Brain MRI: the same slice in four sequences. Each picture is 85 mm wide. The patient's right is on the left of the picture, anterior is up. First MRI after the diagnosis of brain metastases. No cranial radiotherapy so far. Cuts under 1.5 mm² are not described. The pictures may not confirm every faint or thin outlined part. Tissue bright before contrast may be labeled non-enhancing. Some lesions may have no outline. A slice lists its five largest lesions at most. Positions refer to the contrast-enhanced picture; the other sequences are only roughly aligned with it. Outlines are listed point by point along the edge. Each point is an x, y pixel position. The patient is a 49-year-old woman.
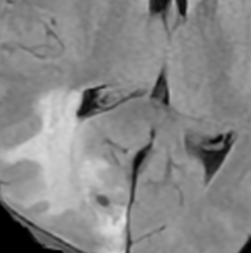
T2 FLAIR image.
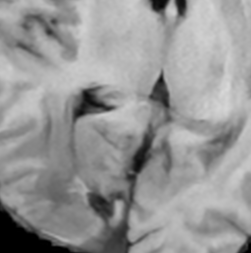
Pre-contrast T1-weighted image.
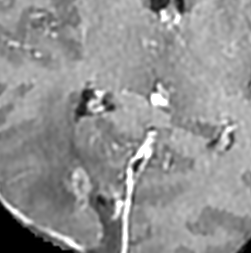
Contrast-enhanced T1-weighted image.
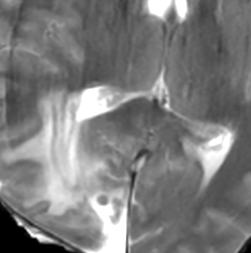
T2-weighted image.
There is a surgical cavity near the tentorium on the right, 30 × 19 mm on this slice. T2/FLAIR-bright signal of 51 × 38 mm, edema or treatment change, borders it. Position: outline (76, 176) (90, 189) (100, 190) (122, 202) (126, 224) (124, 252) (87, 252) (95, 239) (95, 226) (84, 207) (84, 198) (79, 192) (70, 192) (76, 184). Enhancement along the surgical cavity in the right parieto-occipital region measures 12 × 10 mm in two parts. It lies within the bright signal around the cavity. Location in the picture: parts at outline (77, 165) (88, 169) (93, 186) (91, 189) (78, 176) (75, 179) (76, 185) (72, 188) (62, 184) (64, 178) (70, 177) and outline (78, 191) (80, 191) (81, 195) (84, 197) (84, 200) (83, 201) (78, 200) (73, 195) (74, 192) (77, 192). There is enhancement along the surgical cavity in the right parieto-occipital region, measuring 6 × 4 mm. It lies within the bright signal around the cavity. Location in the picture: outline (110, 185) (114, 185) (118, 190) (122, 191) (122, 197) (120, 199) (114, 199) (111, 197) (111, 194) (107, 188).